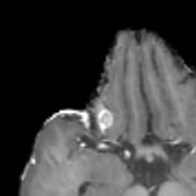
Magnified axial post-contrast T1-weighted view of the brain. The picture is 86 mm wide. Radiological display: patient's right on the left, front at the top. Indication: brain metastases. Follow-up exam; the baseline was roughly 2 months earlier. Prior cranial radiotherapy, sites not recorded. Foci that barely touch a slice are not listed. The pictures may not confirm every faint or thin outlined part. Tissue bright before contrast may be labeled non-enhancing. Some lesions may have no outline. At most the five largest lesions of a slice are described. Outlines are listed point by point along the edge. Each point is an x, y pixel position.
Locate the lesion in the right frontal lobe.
Outline 102,108 113,113 113,125 102,130 97,125 97,113.
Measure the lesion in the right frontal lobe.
About 10 × 8 mm.
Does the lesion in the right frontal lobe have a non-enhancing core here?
No non-enhancing core is outlined in it.